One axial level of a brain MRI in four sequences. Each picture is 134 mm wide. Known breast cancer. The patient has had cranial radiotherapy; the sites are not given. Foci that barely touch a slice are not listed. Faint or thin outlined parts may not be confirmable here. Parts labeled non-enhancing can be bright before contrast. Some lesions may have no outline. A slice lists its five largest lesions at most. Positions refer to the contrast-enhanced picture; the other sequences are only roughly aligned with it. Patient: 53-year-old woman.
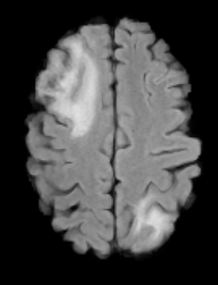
T2 FLAIR image.
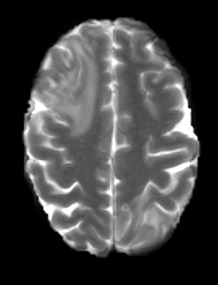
T2-weighted image.
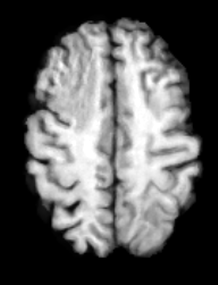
Pre-contrast T1-weighted image.
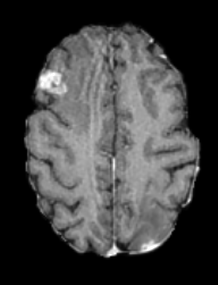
Contrast-enhanced T1-weighted image.
- This slice shows two metastases.
- An enhancing mass in the right frontal lobe measures 20 × 16 mm. A small part of it does not enhance. Surrounding edema measures 61 × 37 mm on this slice.
- A metastasis, 13 × 7 mm, lies in the left parieto-occipital region. Bright T2/FLAIR signal (edema or treatment change) of 35 × 24 mm surrounds it.